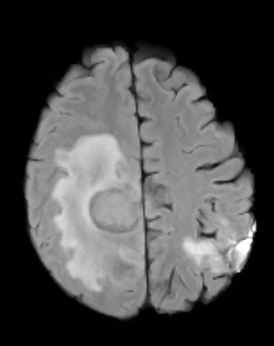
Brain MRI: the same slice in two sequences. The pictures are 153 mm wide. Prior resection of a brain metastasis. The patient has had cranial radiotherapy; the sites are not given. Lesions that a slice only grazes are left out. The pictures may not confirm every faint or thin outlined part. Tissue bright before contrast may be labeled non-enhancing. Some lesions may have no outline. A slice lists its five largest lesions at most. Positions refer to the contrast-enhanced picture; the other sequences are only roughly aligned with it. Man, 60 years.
T2 FLAIR image.
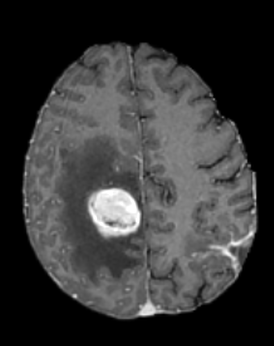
Post-contrast T1-weighted image.
- There is a surgical cavity in the left parietal lobe, 17 × 11 mm on this slice. T2/FLAIR-bright signal of 32 × 29 mm, edema or treatment change, borders it.
- A metastasis in the right cerebral hemisphere measures 34 × 30 mm. It is partly non-enhancing. Surrounding edema measures 89 × 55 mm on this slice.
- Enhancement along the surgical cavity, 36 mm from end to end in three parts, lies over the left parietal region. The same patch of bright signal touches it.